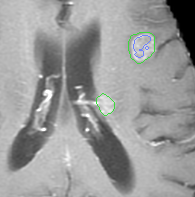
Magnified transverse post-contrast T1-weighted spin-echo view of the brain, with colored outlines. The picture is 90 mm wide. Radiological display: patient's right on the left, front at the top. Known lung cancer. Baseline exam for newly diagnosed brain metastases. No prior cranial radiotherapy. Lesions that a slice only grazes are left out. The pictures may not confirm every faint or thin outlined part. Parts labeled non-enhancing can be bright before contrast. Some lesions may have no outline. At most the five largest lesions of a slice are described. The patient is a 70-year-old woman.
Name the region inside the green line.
A metastasis, 10 × 8 mm, lies in the left deep gray matter. There is a poorly enhancing lesion in the left frontal lobe, measuring 15 × 12 mm.
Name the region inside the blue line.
The non-enhancing core, 11 × 7 mm.